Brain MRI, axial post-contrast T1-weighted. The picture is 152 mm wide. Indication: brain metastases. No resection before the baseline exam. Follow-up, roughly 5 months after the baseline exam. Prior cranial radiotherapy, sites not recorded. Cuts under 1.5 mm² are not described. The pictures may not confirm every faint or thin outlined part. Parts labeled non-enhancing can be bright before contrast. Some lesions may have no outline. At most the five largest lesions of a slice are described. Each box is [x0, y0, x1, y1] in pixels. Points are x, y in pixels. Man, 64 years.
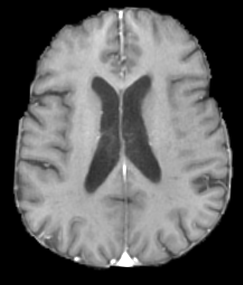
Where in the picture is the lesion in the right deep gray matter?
Box [99, 111, 104, 114].
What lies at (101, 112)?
There is an enhancing metastasis in the right deep gray matter, measuring 3 mm.
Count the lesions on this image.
One: 3 mm in the right deep gray matter.